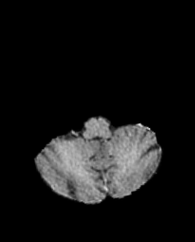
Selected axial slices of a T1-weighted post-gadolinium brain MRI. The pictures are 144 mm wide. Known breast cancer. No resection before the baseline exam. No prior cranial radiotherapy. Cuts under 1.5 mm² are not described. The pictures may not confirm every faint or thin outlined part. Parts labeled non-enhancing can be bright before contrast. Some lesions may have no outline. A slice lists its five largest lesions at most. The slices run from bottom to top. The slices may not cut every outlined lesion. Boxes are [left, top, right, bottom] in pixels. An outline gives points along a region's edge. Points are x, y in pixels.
Slice 1: No metastasis recorded here.
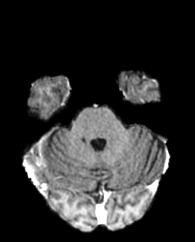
Slice 2: No lesion marked on this slice.
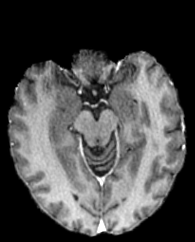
Slice 3: No lesion marked on this slice.
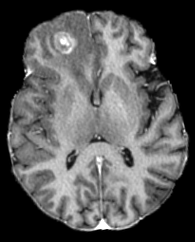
Slice 4: Enhancing metastasis in the right frontal lobe, 20 × 17 mm, (65, 43).
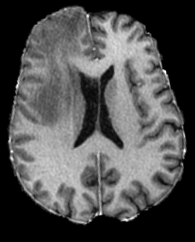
Slice 5: No metastasis is outlined at this level.
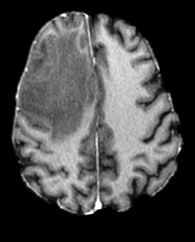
Slice 6: Metastasis in the right frontal lobe, 27 × 4 mm in two parts, parts at (26, 68) and (16, 100).
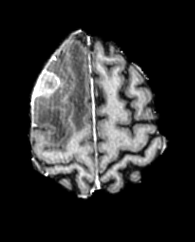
Slice 7: Enhancing mass in the right frontal lobe, 50 × 19 mm, (47, 83).
{"metastases": "2, total 11 mL", "largest by volume": "50 × 19 mm in the right frontal lobe"}